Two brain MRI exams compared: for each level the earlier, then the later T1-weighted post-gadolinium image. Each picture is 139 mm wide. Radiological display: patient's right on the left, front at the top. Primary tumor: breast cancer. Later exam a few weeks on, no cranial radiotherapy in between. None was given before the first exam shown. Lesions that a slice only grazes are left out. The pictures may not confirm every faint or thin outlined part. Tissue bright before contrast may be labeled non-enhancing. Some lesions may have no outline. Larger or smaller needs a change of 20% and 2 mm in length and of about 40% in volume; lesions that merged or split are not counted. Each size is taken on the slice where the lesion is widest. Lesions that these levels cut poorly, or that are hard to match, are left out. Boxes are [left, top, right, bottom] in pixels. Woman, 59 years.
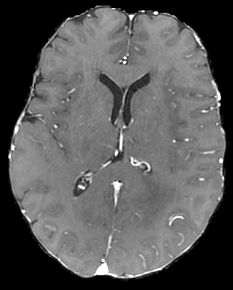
Level 1, earlier: lesion in the right frontal lobe, 2 mm, faint, box [59, 48, 62, 51].
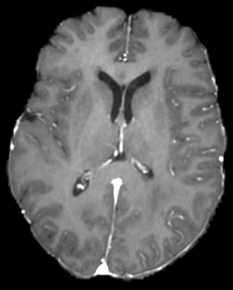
Level 1, later: the lesion in the right frontal lobe measures 2 mm against 2 mm before (volume 0.003 to 0.006 mL), box [57, 46, 61, 48].
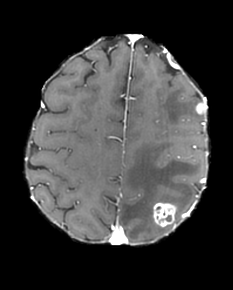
Level 2, earlier: lesion in the left parietal lobe, 17 mm; lesion in the left frontal lobe, 10 mm.
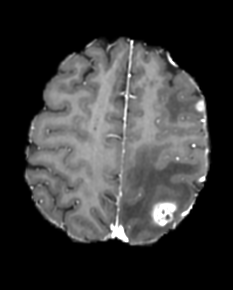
Level 2, later: the lesion in the left parietal lobe is about the same size (17 and 18 mm); the lesion in the left frontal lobe is about the same size (10 and 10 mm).
{"changes": "two stable"}